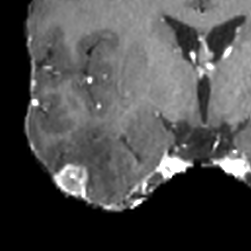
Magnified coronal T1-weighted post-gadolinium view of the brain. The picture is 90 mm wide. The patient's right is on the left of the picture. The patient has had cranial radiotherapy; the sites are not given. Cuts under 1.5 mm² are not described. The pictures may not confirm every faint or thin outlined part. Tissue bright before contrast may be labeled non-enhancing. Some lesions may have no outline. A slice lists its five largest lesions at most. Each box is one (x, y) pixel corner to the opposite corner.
Findings: A metastatic lesion, 14 × 14 mm, lies in the right temporal lobe. In the picture: box (52, 158) to (88, 198).
Impression: Metastatic lesion in the right temporal lobe.